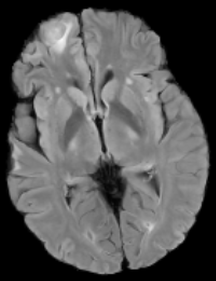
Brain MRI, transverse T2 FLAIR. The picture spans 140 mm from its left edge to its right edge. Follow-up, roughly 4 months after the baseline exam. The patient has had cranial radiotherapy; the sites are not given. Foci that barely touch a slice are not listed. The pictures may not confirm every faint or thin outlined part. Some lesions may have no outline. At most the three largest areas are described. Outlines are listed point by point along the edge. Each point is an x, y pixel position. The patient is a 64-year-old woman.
Bright signal of 23 × 17 mm, edema or treatment change, borders a 20 × 16 mm lesion in the right frontal lobe. Extent of the bright signal: outline (55, 19) (64, 19) (66, 21) (71, 21) (73, 24) (68, 38) (68, 43) (66, 44) (66, 49) (61, 54) (57, 54) (54, 51) (51, 51) (50, 46) (53, 46) (54, 44) (58, 43) (65, 36) (66, 32) (68, 31) (68, 28) (63, 23) (56, 22). A further patch of bright signal, 7 × 3 mm, borders the same lesion. Extent of the bright signal: (44, 23).